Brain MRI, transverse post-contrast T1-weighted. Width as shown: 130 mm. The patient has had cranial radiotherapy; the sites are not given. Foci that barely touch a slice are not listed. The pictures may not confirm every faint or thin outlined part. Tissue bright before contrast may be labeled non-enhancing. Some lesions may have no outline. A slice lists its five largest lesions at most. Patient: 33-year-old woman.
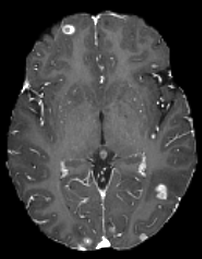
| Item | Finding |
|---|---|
| Lesions on this slice | 5 |
| Lesion 1 | enhancing nodule in the right frontal lobe, 10 × 8 mm |
| Lesion 2 | enhancing metastasis in the right occipital lobe, 12 × 9 mm |
| Lesion 3 | enhancing lesion in the left occipital lobe, 5 mm |
| Lesion 4 | enhancing metastasis in the left occipital lobe, 6 × 5 mm |
| Lesion 5 | metastatic lesion in the left cerebral hemisphere, 12 × 9 mm |